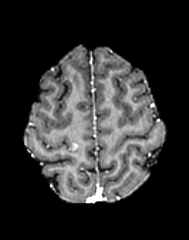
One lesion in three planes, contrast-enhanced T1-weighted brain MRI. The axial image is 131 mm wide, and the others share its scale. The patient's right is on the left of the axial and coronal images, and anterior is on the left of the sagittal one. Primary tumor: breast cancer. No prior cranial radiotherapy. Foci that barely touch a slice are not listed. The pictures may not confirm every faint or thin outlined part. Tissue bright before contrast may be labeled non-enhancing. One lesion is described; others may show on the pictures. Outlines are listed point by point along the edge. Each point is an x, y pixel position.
Axial: 7 × 6 mm, outline 72,142 80,145 76,151 72,151.
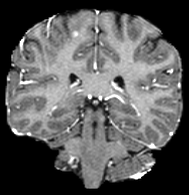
Coronal: 6 × 4 mm, outline 74,31 78,31 79,35 76,37 72,37 73,35 72,32.
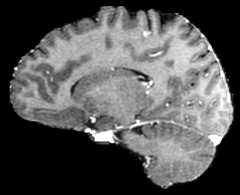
Sagittal: 7 × 6 mm, outline 143,30 151,31 151,34 149,37 144,37 144,36 142,35 142,31.
- There is an enhancing nodule in the right frontoparietal region.
- Overall size: 7 × 6 mm axially, 5 mm craniocaudally; volume 0.08 mL.